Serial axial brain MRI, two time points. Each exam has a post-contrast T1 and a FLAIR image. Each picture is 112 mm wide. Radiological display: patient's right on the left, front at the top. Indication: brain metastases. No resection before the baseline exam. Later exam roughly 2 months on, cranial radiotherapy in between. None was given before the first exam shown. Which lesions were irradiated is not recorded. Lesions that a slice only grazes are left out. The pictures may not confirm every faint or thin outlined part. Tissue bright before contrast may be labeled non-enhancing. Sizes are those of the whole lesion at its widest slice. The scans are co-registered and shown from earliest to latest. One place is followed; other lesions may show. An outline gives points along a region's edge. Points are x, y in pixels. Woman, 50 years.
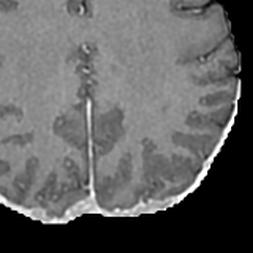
First exam: 86 mm across, 13 mL, outline 240,82 241,97 237,102 238,112 234,125 201,185 179,204 175,204 165,211 142,214 137,217 112,216 111,212 116,208 124,210 133,207 140,201 146,204 150,199 163,200 170,196 177,196 194,183 196,176 202,170 204,160 209,158 217,146 233,114.
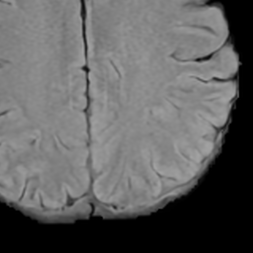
First exam, FLAIR: no edema outlined at this level.
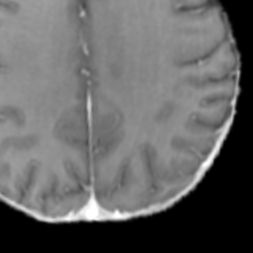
Second exam: 76 mm across, 9.5 mL, parts at outline 232,116 233,124 228,136 217,158 212,163 212,167 204,176 201,183 196,186 195,191 191,192 171,209 166,211 133,217 126,220 115,219 117,211 121,213 133,212 138,209 145,209 159,202 163,205 184,191 195,179 196,173 201,169 201,165 209,158 212,149 217,143 217,139 221,135 220,129 and outline 232,100 236,100 236,113 235,114 233,114 233,110 231,106.
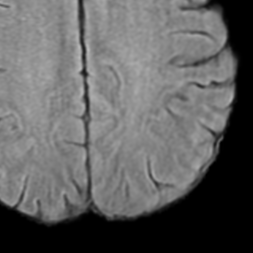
Second exam, FLAIR: no edema outlined at this level.
{"lesion": "thin, surface-based enhancing metastasis over the left cerebral hemisphere", "second exam": "measures 76 mm against 86 mm before (volume 13 to 9.5 mL)", "edema": "decreased, 1.4 to 0 mL"}